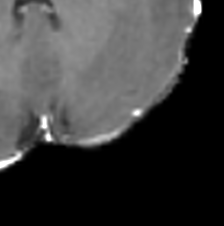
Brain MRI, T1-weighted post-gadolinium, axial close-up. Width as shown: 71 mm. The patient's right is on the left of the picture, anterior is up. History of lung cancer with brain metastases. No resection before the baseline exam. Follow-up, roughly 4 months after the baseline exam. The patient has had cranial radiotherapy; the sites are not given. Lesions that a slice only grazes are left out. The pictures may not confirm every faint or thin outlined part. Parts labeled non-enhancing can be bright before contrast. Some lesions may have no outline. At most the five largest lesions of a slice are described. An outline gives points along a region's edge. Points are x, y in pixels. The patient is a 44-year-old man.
There is a surgical cavity in the left cerebellar hemisphere, 5 × 3 mm on this slice. Position: outline (131, 89) (138, 89) (140, 96) (125, 99).